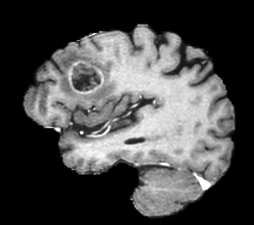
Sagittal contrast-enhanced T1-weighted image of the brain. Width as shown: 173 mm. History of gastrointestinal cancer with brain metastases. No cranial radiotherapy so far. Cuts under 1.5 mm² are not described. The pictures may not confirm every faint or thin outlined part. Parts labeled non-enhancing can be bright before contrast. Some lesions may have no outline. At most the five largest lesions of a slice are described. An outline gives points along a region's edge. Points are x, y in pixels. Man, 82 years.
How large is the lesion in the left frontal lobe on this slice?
About 26 × 23 mm.
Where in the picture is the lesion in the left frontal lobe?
Outline 80,59 103,71 104,84 96,92 78,94 72,91 68,67.